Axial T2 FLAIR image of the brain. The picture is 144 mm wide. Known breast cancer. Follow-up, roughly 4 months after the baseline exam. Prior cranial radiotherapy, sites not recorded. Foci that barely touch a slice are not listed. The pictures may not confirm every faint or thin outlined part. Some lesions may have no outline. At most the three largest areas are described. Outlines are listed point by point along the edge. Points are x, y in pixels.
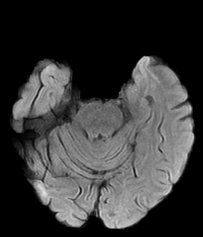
- Bright signal of 12 × 5 mm, edema or treatment change, lies around a 3 mm lesion near the tentorium on the right. Extent of the bright signal: outline 37,184 42,184 47,191 48,195 46,198 41,196 40,189 39,187 37,188.